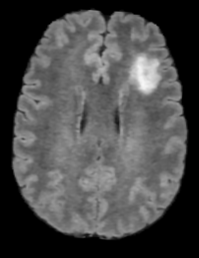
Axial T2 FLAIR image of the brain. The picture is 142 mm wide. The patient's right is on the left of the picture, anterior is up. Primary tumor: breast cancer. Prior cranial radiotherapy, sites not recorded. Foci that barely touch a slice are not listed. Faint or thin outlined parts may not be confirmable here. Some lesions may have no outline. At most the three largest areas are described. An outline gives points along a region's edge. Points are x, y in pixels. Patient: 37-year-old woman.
Findings: Bright signal of 31 × 26 mm, edema or treatment change, lies around a 7 × 6 mm lesion in the left frontal lobe. Extent of the bright signal: outline (138, 53) (160, 60) (161, 81) (150, 95) (138, 92) (128, 82) (132, 58), with a gap at outline (145, 68) (150, 70) (150, 74) (146, 77) (142, 75) (142, 71).
Impression: Perilesional edema.